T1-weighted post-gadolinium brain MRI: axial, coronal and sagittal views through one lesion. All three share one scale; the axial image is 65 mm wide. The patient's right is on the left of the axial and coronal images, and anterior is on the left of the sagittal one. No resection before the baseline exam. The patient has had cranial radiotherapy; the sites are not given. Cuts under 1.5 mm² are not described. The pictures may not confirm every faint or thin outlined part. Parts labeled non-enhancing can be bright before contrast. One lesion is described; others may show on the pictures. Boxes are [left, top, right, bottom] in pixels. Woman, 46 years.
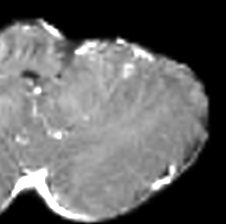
Axial: 5 × 4 mm, box [122, 61, 134, 77].
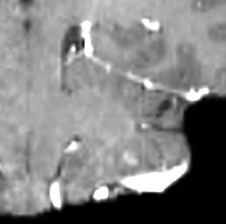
Coronal: 5 mm, box [124, 154, 139, 164].
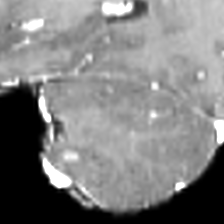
Sagittal: 5 mm, box [63, 154, 78, 164].
There is an enhancing nodule in the left cerebellar hemisphere. Overall size: 5 × 4 mm axially, 3 mm craniocaudally; volume 0.03 mL.